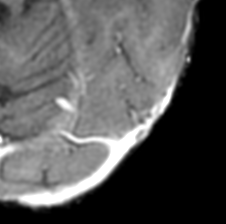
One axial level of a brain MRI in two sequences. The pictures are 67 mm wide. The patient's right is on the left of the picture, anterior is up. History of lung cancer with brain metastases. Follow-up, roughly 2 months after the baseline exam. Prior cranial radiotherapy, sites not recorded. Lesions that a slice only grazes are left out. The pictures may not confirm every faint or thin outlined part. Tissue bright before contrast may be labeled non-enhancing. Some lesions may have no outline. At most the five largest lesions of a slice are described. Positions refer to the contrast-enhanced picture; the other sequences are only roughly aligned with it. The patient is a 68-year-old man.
Contrast-enhanced T1-weighted image.
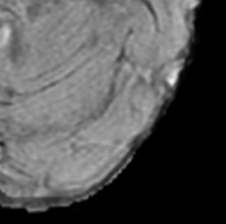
FLAIR image.
Postoperative cavity near the tentorium on the left, 7 × 5 mm.